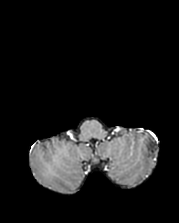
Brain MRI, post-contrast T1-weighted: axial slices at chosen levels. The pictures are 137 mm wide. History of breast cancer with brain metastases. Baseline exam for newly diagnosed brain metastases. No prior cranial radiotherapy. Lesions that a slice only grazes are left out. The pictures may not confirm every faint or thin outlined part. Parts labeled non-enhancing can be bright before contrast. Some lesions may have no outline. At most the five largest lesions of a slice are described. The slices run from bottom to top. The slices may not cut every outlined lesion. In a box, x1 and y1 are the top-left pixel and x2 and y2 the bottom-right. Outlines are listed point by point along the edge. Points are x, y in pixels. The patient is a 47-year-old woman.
Slice 1: No metastasis recorded here.
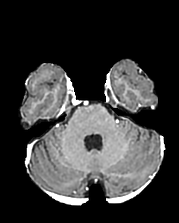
Slice 2: No lesion marked on this slice.
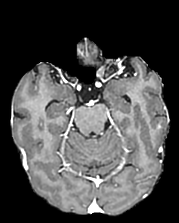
Slice 3: Enhancing nodule in the left temporal lobe, 6 × 5 mm, box x1=156 y1=123 x2=162 y2=130.
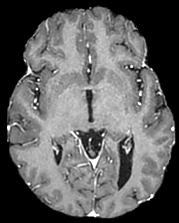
Slice 4: No metastasis is outlined at this level.
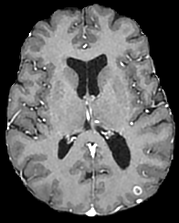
Slice 5: Enhancing lesion in the left parieto-occipital region, 9 × 9 mm, box x1=132 y1=185 x2=143 y2=196.
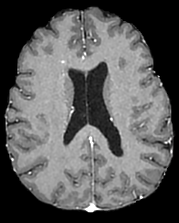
Slice 6: Enhancing metastasis in the right frontal lobe, 4 mm, box x1=61 y1=60 x2=66 y2=64.
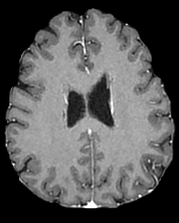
Slice 7: No lesion marked on this slice.
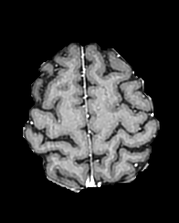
Slice 8: No metastasis recorded here.
Three metastases are outlined on this exam, with a total volume of 0.25 mL. The largest by volume lies in the left parieto-occipital region and measures 9 × 9 mm.